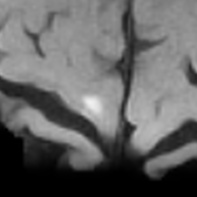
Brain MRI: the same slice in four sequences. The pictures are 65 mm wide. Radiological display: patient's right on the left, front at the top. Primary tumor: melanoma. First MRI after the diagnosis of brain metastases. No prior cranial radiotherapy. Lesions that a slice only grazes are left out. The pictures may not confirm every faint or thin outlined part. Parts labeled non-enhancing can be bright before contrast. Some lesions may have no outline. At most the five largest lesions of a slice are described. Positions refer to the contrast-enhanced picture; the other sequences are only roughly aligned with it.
FLAIR image.
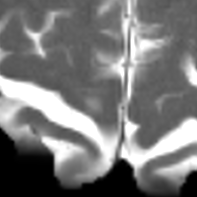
T2-weighted image.
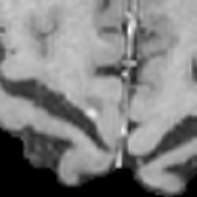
Contrast-enhanced T1-weighted image.
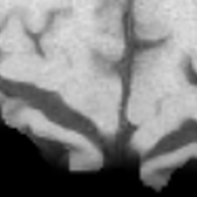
Unenhanced T1-weighted image.
In the right frontoparietal region there is an enhancing lesion, 5 mm. Bright T2/FLAIR signal (edema) of 11 × 8 mm surrounds it.